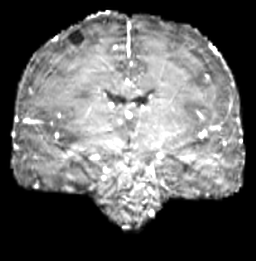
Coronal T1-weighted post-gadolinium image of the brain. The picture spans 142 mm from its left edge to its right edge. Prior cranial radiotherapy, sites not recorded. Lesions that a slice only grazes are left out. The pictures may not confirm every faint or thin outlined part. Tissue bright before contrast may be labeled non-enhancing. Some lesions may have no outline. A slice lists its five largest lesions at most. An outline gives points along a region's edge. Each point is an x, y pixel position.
In the right frontal lobe there is a largely non-enhancing lesion, 14 × 13 mm. Location in the picture: outline (74, 25) (81, 26) (81, 29) (85, 32) (85, 38) (87, 41) (83, 48) (77, 48) (73, 50) (68, 43) (70, 42) (67, 42) (65, 32) (70, 26).